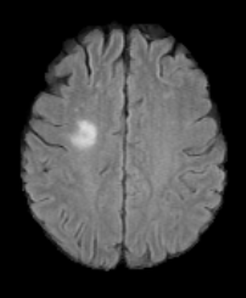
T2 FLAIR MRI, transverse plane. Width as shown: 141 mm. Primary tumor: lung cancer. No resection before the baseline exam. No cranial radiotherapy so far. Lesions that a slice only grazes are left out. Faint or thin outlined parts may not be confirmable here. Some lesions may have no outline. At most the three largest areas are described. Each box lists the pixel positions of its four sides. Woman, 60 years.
Edema of 19 × 16 mm is seen at this level, with no outlined lesion in it. Extent of the bright signal: box left=69, top=119, right=97, bottom=150.